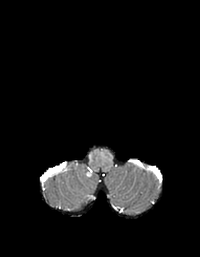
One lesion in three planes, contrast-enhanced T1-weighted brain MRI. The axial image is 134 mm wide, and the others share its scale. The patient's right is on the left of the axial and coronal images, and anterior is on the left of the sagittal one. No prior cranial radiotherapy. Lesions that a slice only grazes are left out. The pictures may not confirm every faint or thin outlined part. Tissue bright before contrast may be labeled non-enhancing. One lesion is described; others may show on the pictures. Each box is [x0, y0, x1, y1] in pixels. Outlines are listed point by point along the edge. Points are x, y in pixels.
Axial: 5 mm, box [86, 172, 92, 177].
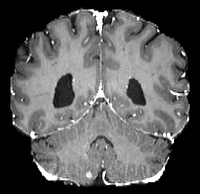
Coronal: 7 × 4 mm, outline 86,171 91,171 91,173 93,177 91,180 86,177.
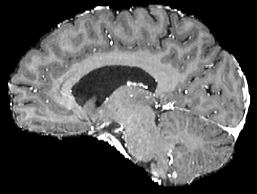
Sagittal: 6 × 4 mm, outline 173,171 176,171 177,173 177,179 174,180 172,177.
There is an enhancing nodule in the right medial cerebellum. It measures 5 mm in the axial plane and 6 mm in total height, with a volume of 0.05 mL.